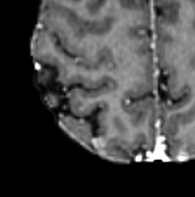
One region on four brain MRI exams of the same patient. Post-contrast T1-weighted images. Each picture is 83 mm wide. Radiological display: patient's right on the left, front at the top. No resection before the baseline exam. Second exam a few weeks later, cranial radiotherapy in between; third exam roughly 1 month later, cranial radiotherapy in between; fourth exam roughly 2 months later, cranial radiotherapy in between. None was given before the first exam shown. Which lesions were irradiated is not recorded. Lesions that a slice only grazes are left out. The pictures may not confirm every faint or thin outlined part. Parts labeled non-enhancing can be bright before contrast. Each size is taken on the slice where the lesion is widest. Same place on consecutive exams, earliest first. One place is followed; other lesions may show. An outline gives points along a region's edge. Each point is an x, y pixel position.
First exam: 7 × 5 mm, 0.07 mL, outline (93, 138) (103, 138) (105, 140) (105, 147) (102, 152) (93, 146).
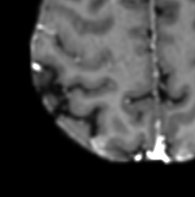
Second exam: 8 × 7 mm, 0.15 mL, outline (97, 135) (109, 136) (109, 142) (103, 150) (96, 150) (90, 142) (91, 138) (95, 138).
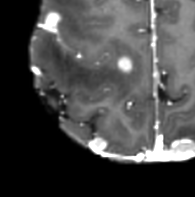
Third exam: 9 × 7 mm, 0.22 mL, outline (94, 137) (110, 141) (101, 156) (91, 149).
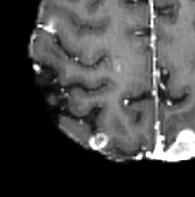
Fourth exam: 10 × 8 mm, 0.23 mL, outline (99, 133) (108, 135) (109, 143) (101, 150) (94, 150) (93, 147) (89, 145) (89, 135).
Target: a lesion in the right parietal lobe. On the second exam, it measures 8 mm, previously 7 mm (volume 0.07 to 0.15 mL). On the third exam, it measures 9 mm against 8 mm before (volume 0.15 to 0.22 mL). On the fourth exam, it measures about the same, 10 mm.